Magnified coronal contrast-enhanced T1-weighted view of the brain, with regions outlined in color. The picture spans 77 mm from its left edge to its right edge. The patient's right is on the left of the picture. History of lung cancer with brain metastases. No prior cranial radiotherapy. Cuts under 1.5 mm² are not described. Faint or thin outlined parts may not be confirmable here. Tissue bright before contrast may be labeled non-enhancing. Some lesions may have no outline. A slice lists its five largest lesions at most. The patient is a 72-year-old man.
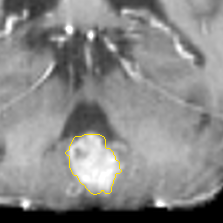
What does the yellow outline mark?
There is an enhancing mass in the posterior fossa, near the midline, measuring 23 × 16 mm.